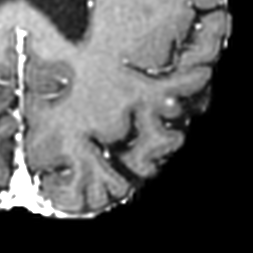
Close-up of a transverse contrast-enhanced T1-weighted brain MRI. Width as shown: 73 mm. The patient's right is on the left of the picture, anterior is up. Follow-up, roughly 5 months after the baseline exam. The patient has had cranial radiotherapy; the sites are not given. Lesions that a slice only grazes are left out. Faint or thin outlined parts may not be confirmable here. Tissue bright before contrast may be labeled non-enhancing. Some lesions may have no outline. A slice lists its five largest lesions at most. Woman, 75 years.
An enhancing lesion, 4 mm, lies in the left parietal lobe.